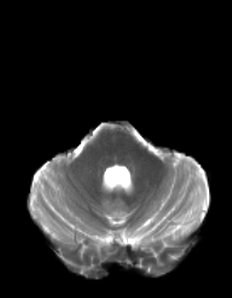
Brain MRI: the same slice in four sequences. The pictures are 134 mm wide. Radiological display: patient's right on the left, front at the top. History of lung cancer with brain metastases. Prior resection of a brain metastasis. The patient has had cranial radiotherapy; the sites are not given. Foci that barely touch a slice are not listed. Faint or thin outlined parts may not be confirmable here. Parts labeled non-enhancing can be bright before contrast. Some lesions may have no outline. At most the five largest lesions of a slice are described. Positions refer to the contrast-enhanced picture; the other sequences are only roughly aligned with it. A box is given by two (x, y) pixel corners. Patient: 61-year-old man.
T2-weighted image.
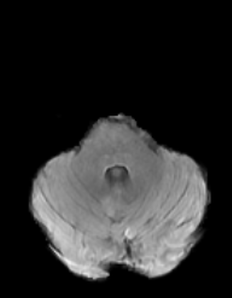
FLAIR image.
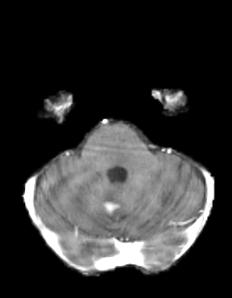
T1-weighted post-gadolinium image.
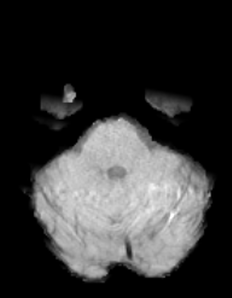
Pre-contrast T1-weighted image.
{"lesion 1": "enhancing nodule in the right medial cerebellum, 11 × 8 mm, edema 8 × 3 mm beside it; box (102, 201)-(120, 215)"}